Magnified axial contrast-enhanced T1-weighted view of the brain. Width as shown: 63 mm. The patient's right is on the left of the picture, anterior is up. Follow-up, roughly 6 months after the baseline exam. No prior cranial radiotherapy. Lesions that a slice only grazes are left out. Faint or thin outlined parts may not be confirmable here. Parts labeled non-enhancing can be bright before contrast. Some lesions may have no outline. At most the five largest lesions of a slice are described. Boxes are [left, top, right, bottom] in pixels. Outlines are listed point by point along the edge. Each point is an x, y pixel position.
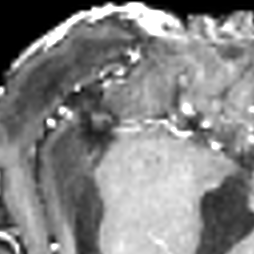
{"cavity": "in the right cerebral hemisphere, 16 × 10 mm; outline 85,86 95,88 101,99 111,106 114,116 113,142 99,151 84,148 80,108 73,103 75,93", "lesion 1": "enhancing tissue at the cavity margin in the right cerebral hemisphere, 5 mm, faint; box [92, 113, 111, 123]"}